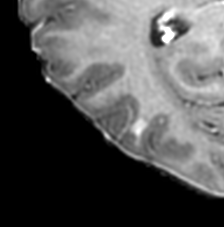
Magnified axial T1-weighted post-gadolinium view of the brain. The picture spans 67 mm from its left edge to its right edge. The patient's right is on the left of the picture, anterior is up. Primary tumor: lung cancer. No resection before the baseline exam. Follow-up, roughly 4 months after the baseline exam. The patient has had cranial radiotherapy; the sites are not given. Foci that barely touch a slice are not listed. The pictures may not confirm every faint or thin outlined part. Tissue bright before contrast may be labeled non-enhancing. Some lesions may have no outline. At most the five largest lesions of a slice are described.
Findings: In the right parieto-occipital region there is an enhancing lesion, 6 × 5 mm.
Impression: Metastasis in the right parieto-occipital region.